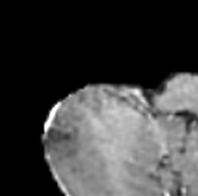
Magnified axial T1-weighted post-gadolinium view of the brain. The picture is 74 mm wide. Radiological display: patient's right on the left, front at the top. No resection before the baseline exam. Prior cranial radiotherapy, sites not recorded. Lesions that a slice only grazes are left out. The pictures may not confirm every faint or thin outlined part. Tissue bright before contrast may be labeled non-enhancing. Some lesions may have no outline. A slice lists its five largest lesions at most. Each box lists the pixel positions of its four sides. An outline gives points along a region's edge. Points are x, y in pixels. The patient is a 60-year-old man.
At the surface of the right cerebellar hemisphere there is a lesion, 2 mm. It is faint on this slice. In the picture: box left=46, top=115, right=50, bottom=119. Over the right cerebellar hemisphere there is a plaque-like enhancing deposit, 6 × 3 mm. It barely stands out from the surrounding brain here. In the picture: outline (57, 178) (61, 179) (63, 183) (63, 186) (67, 189) (66, 193) (63, 193) (62, 190) (57, 187) (57, 184) (56, 183) (56, 179).